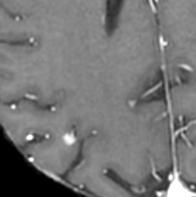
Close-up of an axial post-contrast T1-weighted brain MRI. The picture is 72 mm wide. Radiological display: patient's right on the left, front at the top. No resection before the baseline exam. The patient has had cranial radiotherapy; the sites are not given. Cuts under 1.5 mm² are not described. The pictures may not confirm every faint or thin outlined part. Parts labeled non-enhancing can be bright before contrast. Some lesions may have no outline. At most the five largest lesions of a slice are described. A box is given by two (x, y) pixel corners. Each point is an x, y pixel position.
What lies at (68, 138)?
An enhancing metastasis in the right parietal lobe measures 6 × 5 mm.
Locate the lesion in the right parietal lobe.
Box (62, 132)-(76, 147).